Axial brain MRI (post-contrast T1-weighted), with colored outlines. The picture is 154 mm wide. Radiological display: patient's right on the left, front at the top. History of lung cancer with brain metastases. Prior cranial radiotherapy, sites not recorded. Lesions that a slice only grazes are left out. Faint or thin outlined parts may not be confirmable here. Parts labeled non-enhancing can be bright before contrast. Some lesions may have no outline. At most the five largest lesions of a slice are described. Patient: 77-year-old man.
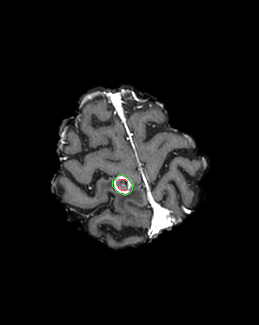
Green: tumor; red: non-enhancing core.
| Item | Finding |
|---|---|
| Lesion 1 | enhancing lesion in the right frontoparietal region, 13 × 10 mm, rim-enhancing |